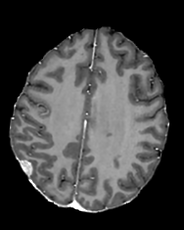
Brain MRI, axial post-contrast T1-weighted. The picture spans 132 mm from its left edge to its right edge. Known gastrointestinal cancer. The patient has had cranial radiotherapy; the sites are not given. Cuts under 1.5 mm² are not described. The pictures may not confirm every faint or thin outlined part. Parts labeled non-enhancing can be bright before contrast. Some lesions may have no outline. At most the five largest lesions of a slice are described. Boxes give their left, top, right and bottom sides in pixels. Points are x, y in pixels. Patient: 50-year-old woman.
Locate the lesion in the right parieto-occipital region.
Box left=17, top=158, right=32, bottom=177.
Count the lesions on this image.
One: 16 × 8 mm in the right parieto-occipital region.